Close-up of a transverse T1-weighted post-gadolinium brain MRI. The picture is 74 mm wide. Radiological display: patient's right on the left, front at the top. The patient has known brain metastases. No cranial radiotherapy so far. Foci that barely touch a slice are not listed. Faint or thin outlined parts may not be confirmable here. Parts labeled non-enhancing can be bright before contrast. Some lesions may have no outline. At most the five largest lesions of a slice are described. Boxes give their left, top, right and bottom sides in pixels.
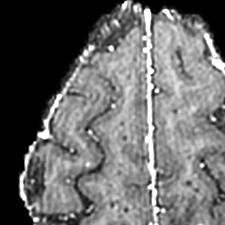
There is an enhancing lesion in the right frontal lobe, measuring 2 mm. Position: box left=85, top=161, right=91, bottom=167.